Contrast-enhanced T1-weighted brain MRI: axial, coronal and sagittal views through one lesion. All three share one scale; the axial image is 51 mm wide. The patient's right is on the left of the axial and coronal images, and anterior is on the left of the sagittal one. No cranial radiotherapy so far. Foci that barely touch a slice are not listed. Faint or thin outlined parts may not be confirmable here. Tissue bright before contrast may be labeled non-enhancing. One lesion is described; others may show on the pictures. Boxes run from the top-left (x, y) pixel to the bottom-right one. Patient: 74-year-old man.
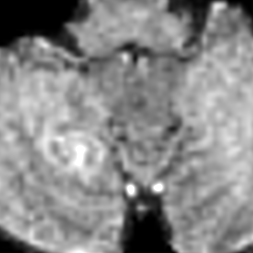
Axial: 15 × 11 mm, box (40, 130) to (110, 182).
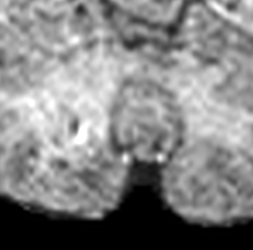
Coronal: 16 × 8 mm, box (40, 116) to (110, 158).
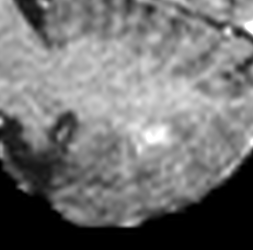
Sagittal: 11 × 9 mm, box (130, 116) to (182, 158).
Findings: There is a metastasis in the right cerebellar hemisphere. Overall size: 15 × 11 mm axially, 8 mm craniocaudally; volume 0.47 mL.